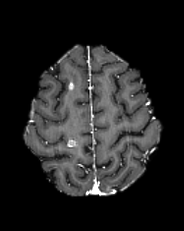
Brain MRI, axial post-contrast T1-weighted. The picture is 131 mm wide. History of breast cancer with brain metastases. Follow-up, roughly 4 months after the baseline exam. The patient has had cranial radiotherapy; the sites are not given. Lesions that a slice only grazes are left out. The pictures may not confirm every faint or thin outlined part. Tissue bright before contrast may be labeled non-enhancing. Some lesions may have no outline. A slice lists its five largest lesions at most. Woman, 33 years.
- Two metastases lie at this level.
- In the right frontoparietal region there is an enhancing nodule, 7 × 7 mm.
- A metastasis in the right frontal lobe measures 7 × 4 mm.